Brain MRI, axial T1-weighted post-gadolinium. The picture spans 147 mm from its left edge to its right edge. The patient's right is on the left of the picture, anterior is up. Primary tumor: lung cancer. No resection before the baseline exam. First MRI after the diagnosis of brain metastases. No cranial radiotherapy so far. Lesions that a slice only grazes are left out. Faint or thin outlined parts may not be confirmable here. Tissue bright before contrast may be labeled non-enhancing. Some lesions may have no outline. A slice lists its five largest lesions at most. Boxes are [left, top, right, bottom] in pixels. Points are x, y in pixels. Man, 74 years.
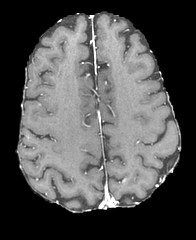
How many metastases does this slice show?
Three: 3 mm in the right parietal lobe, 3 mm in the right frontal lobe and 4 mm in the left parietal lobe.
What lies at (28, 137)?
In the right parietal lobe there is an enhancing nodule, 3 mm.
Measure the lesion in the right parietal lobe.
About 3 mm.